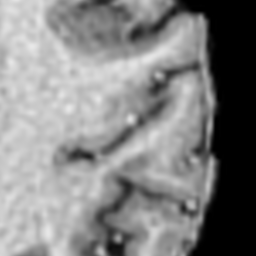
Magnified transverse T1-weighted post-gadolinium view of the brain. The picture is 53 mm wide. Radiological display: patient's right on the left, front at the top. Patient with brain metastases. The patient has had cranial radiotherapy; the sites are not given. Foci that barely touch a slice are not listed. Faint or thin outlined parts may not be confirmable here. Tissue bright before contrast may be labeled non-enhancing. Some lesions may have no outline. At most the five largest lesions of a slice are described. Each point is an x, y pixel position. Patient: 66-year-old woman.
In the left frontoparietal region there is a poorly enhancing lesion, 4 mm. In the picture: (131, 119).